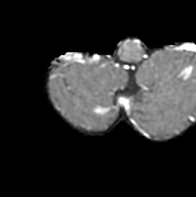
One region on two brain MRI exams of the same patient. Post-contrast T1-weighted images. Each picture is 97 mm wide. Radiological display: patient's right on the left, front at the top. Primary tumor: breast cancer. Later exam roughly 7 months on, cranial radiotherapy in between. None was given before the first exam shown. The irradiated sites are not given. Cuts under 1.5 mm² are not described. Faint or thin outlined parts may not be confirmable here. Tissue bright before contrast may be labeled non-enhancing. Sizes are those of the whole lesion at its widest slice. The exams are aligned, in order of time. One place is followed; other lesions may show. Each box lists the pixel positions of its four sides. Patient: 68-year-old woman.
First exam: 10 × 4 mm, 0.07 mL, box left=92, top=106, right=110, bottom=115.
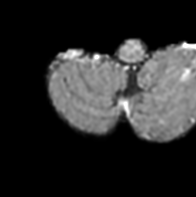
Second exam: no lesion outlined at this place.
{"lesion": "lesion in the right cerebellar hemisphere", "second exam": "is not outlined any more (10 mm before)"}